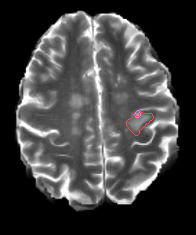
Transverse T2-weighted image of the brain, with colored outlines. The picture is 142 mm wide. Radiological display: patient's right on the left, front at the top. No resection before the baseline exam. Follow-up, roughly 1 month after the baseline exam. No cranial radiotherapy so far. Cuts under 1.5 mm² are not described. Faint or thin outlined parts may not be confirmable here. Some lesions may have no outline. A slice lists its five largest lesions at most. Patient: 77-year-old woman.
Magenta: tumor; red: edema.
A lesion, 5 mm, lies in the left frontal lobe. Bright T2/FLAIR signal (edema) of 20 × 14 mm surrounds it.